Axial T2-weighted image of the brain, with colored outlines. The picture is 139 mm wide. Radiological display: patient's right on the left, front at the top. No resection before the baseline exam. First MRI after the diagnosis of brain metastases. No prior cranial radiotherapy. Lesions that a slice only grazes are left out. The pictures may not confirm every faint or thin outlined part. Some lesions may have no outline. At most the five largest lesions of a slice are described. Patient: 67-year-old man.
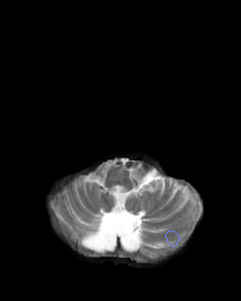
Blue: edema.